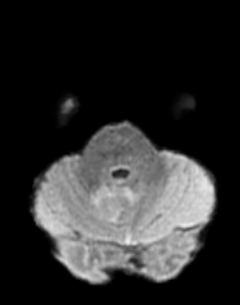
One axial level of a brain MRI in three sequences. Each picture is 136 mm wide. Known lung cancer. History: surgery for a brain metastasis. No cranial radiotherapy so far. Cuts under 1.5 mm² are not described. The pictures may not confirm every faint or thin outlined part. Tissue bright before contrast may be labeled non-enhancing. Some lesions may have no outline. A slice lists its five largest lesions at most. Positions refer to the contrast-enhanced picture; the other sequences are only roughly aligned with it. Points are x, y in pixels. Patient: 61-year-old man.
FLAIR image.
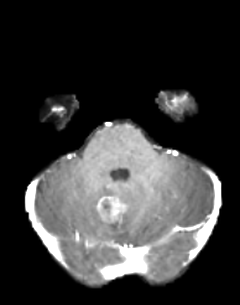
T1-weighted post-gadolinium image.
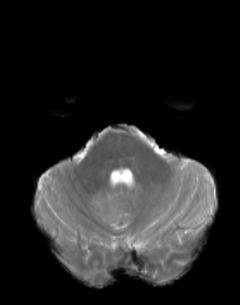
T2-weighted image.
An enhancing lesion, 19 × 16 mm, lies in the right cerebellar hemisphere. It is partly non-enhancing. Surrounding edema measures 29 × 18 mm on this slice. Position: (110, 209).